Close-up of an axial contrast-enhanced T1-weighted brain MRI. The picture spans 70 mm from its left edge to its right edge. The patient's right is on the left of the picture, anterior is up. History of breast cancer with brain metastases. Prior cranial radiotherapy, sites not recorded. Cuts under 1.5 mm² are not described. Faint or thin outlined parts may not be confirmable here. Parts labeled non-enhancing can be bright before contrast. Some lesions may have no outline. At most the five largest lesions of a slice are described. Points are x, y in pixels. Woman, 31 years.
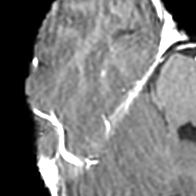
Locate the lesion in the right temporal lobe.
(103, 71).
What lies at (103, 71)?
In the right temporal lobe there is an enhancing nodule, 3 mm.
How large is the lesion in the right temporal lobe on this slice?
About 3 mm.